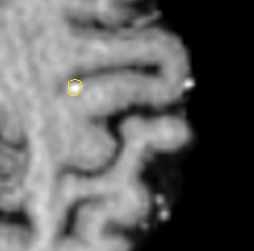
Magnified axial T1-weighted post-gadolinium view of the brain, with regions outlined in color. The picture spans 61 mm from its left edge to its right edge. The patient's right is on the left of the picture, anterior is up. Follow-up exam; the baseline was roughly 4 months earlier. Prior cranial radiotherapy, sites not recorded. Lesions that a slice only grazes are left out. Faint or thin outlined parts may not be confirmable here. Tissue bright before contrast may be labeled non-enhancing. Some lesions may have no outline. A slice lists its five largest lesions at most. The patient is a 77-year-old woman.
Yellow: tumor.
There is a metastasis in the left frontal lobe, measuring 4 mm.